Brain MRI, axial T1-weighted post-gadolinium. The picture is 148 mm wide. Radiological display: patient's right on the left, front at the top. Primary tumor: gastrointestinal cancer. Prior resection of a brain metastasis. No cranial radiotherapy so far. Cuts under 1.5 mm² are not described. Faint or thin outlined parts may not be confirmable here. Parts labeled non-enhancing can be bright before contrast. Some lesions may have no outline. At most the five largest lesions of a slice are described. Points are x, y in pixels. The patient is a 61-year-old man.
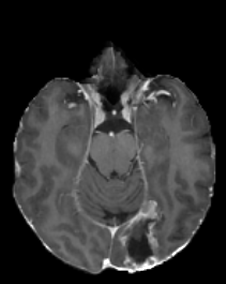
- Postoperative cavity near the tentorium on the left, 48 × 26 mm. Position: (138, 239).
- There is enhancing tissue at the cavity margin near the tentorium on the left, measuring 36 × 17 mm in five parts. In the picture: largest parts at (120, 236) and (134, 219) and (148, 204).
- Enhancing tissue at the cavity margin, 22 mm from end to end in two parts, lies on the left. Location in the picture: parts at (126, 255) and (139, 267).